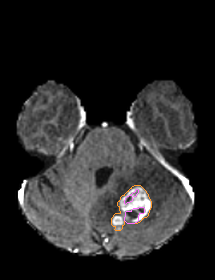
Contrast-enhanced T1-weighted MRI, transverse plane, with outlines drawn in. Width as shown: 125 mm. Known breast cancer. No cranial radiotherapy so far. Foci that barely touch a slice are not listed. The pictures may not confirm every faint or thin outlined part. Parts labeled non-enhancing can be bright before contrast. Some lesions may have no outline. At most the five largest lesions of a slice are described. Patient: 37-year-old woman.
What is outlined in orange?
In the left cerebellar hemisphere there is an enhancing metastasis, 30 × 19 mm. It is partly non-enhancing.
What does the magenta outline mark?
The non-enhancing core, 13 × 8 mm.